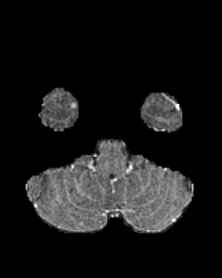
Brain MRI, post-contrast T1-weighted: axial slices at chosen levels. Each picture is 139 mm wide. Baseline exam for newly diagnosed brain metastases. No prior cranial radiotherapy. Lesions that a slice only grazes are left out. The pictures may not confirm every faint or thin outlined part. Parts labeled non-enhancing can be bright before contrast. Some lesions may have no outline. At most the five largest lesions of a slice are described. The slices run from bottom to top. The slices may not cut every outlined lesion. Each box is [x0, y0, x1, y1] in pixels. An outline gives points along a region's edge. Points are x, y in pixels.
Slice 1: Enhancing lesion in the right temporal lobe, 5 × 4 mm.
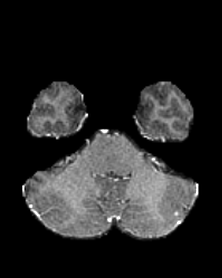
Slice 2: Enhancing lesion in the left cerebellar hemisphere, 3 mm.
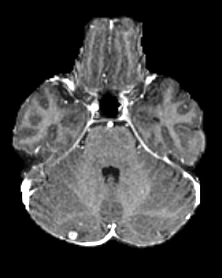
Slice 3: Faint lesion in the right posterior fossa, 2 mm, box [47, 198, 50, 201]; enhancing lesion in the right cerebellar hemisphere, 6 × 6 mm.
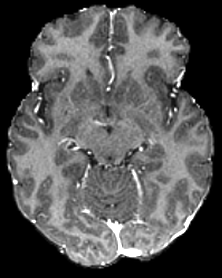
Slice 4: No lesion marked on this slice.
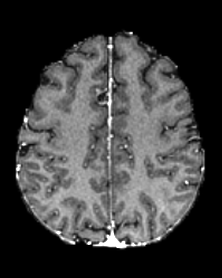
Slice 5: No lesion marked on this slice.
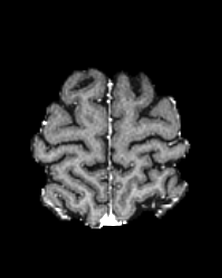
Slice 6: No metastasis is outlined at this level.
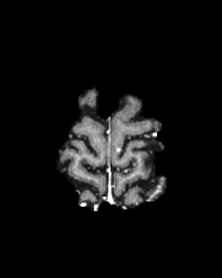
Slice 7: Metastasis in the paramedian frontoparietal region, 3 mm.
Number of metastases: five; total tumor volume 0.20 mL. The largest by volume, 6 × 6 mm, is in the right cerebellar hemisphere.